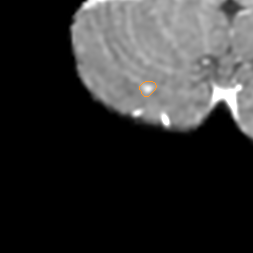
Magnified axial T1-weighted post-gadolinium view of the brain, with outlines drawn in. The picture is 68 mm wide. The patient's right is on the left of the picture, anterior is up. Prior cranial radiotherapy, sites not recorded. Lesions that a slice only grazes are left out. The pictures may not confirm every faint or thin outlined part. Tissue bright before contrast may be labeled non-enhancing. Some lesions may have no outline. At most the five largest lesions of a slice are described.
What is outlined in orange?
An enhancing metastasis in the right cerebellar hemisphere measures 4 mm.